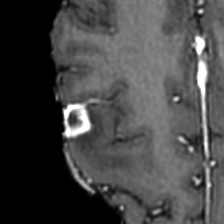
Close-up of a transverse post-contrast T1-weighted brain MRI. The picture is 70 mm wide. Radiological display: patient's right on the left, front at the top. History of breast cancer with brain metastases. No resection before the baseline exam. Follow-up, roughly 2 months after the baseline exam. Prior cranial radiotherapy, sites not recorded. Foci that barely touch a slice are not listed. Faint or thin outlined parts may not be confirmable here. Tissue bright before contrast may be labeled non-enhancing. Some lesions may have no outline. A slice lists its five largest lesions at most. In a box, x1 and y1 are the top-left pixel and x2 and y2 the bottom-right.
Findings: In the right frontal lobe there is a metastatic lesion, 12 × 11 mm. A non-enhancing core lies within it. Location in the picture: box x1=65 y1=103 x2=94 y2=138. A faint lesion, 2 mm, lies in the right frontal lobe. Position: box x1=173 y1=33 x2=179 y2=40.
Impression: Multiple brain metastases.